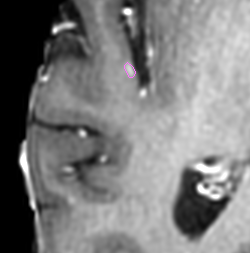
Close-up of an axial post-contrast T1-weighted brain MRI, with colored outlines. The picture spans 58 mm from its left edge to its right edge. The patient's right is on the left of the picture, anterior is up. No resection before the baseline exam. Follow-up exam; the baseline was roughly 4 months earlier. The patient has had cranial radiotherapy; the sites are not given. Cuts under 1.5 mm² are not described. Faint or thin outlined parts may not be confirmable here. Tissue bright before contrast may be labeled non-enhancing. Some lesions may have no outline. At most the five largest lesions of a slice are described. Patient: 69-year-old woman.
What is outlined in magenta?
A metastatic lesion in the right temporal lobe measures 4 mm.